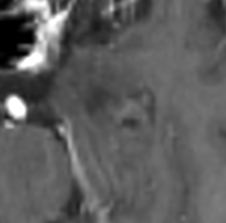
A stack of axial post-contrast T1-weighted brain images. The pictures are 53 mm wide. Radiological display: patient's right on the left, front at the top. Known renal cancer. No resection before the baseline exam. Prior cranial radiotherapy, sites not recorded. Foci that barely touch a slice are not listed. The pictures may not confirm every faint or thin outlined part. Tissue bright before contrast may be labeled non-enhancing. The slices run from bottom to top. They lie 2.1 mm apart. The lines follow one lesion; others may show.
Slice 1: the lesion has no outline here.
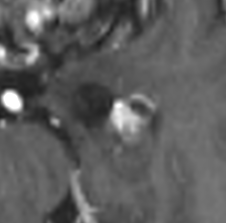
Slice 2: 12 × 10 mm.
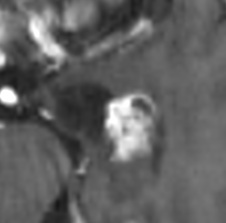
Slice 3: 17 × 13 mm.
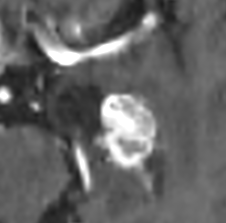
Slice 4: 19 × 17 mm.
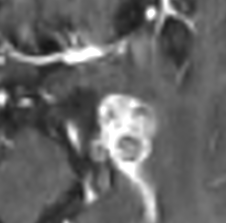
Slice 5: 20 × 16 mm, with a non-enhancing core.
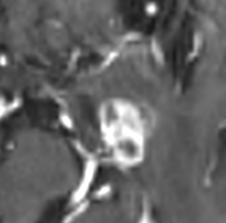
Slice 6: 18 × 15 mm.
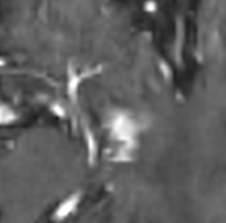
Slice 7: 16 × 14 mm.
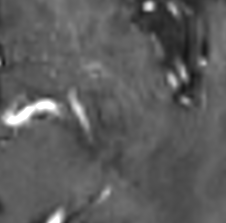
Slice 8: the lesion has no outline here.
Findings: There is an enhancing mass in the left cerebral hemisphere. Overall size: 20 × 16 mm axially, 13 mm craniocaudally; volume 1.9 mL. The non-enhancing core makes up 7% of its volume.